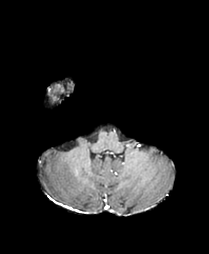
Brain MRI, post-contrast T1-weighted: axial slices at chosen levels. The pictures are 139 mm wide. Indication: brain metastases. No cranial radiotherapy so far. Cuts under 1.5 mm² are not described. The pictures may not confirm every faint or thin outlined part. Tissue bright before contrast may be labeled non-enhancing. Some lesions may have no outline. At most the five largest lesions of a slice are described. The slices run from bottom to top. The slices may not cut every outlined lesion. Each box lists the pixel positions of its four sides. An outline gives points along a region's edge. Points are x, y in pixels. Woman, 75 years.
Slice 1: No metastasis recorded here.
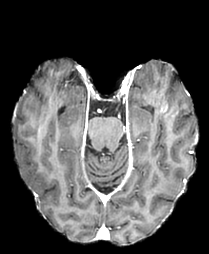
Slice 2: No metastasis is outlined at this level.
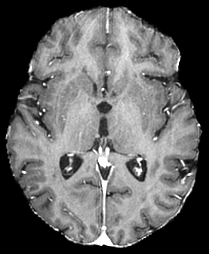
Slice 3: No metastasis is outlined at this level.
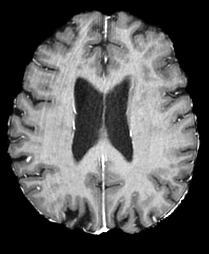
Slice 4: No metastasis is outlined at this level.
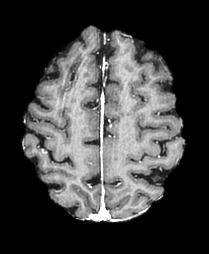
Slice 5: Metastasis in the right frontoparietal region, 6 × 3 mm, outline (43, 148) (44, 150) (48, 152) (48, 154) (42, 154) (41, 152) (41, 149).
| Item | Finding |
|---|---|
| Metastasis | single, 6 × 3 mm in the right frontoparietal region, 0.04 mL |